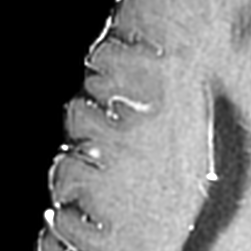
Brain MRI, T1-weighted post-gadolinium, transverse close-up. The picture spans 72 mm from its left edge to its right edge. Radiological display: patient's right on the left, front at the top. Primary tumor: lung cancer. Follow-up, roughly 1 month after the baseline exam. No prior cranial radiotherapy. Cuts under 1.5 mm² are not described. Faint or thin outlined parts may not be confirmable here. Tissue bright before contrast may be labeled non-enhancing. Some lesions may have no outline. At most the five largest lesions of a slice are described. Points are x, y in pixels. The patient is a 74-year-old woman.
Findings: An enhancing nodule, 4 mm, lies in the right frontal lobe. Location in the picture: (96, 153).
Impression: Metastasis in the right frontal lobe.